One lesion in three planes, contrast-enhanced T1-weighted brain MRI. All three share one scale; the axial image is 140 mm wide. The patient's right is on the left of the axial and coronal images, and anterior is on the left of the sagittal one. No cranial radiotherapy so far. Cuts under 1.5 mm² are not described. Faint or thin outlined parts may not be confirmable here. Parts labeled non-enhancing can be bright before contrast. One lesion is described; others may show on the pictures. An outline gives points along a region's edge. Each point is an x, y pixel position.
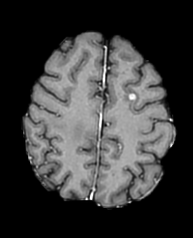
Axial: 6 × 6 mm, outline 130,93 136,94 136,100 129,100.
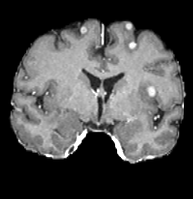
Coronal: 7 × 6 mm, outline 131,40 137,43 134,51 128,48.
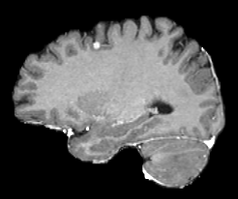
Sagittal: 7 × 6 mm, outline 95,41 100,42 100,49 97,50 93,48.
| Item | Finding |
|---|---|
| Lesion | metastasis in the left frontal lobe |
| Size | 6 × 6 mm axial, 7 mm high, 0.09 mL |